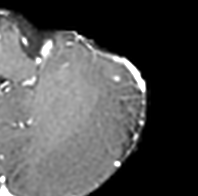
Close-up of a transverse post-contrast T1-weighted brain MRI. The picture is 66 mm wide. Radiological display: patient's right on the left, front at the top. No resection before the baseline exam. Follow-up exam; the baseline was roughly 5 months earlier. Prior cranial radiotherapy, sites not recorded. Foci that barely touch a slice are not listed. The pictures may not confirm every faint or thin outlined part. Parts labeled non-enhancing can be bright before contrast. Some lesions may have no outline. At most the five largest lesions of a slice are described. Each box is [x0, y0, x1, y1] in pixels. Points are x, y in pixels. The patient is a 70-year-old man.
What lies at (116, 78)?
A metastasis in the left cerebellar hemisphere measures 4 mm.
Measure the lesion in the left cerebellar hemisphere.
About 4 mm.
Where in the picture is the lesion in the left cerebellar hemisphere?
Box [111, 75, 121, 83].